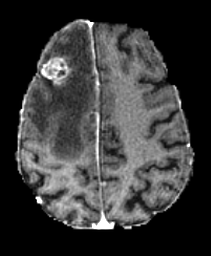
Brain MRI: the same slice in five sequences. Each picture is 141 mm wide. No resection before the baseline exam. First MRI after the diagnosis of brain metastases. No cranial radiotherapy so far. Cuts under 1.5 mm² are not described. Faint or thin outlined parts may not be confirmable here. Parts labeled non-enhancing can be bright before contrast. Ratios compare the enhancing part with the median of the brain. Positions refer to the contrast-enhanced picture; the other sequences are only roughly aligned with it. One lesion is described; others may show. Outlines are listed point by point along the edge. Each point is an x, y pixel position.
Post-contrast T1-weighted image.
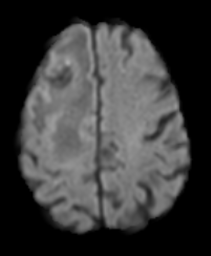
Diffusion-weighted image.
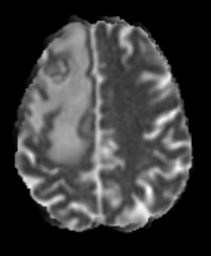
ADC map.
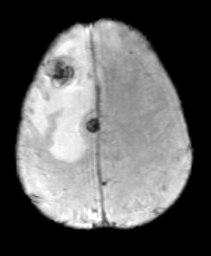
Susceptibility-weighted image.
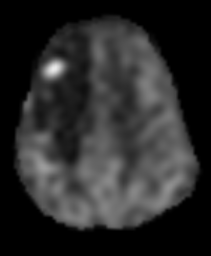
Arterial spin labeling perfusion image.
An enhancing lesion in the right frontal lobe measures 22 × 20 mm. A rim of enhancement surrounds a non-enhancing core. In the picture: outline 52,57 64,58 68,67 71,68 64,87 56,87 40,73 43,64. The ADC of the enhancing part is about 1.3 times that of brain. The ASL signal of the enhancing part is about 1.5 times that of brain.